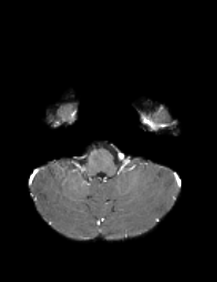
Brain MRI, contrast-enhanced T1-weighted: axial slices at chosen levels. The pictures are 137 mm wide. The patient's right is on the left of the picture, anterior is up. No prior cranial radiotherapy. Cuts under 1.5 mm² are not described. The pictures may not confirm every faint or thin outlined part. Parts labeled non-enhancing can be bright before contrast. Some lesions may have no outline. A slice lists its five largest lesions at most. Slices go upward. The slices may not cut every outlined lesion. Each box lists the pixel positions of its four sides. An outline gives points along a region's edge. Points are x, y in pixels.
Slice 1: No metastasis is outlined at this level.
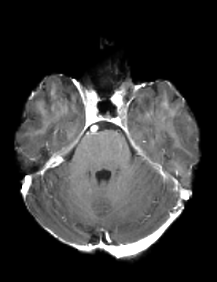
Slice 2: No lesion marked on this slice.
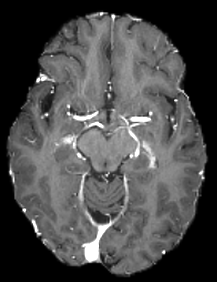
Slice 3: No metastasis is outlined at this level.
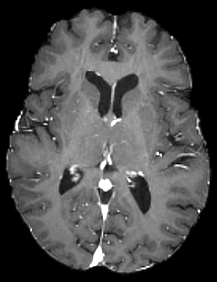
Slice 4: No metastasis is outlined at this level.
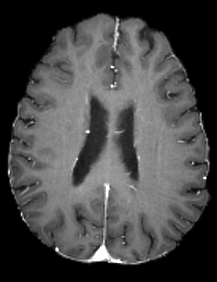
Slice 5: No metastasis is outlined at this level.
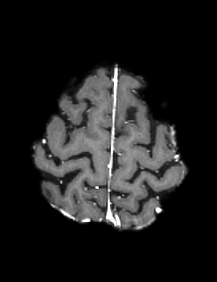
Slice 6: Plaque-like enhancing deposit over the right parietal region, 19 mm long and up to 4 mm thick, outline (50, 203) (60, 205) (71, 215) (73, 215) (76, 220) (71, 219) (68, 216) (63, 215) (61, 212) (53, 208).
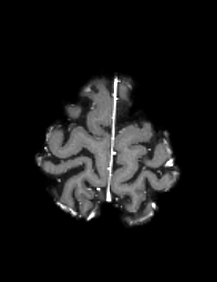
Slice 7: Thin, surface-based enhancing metastasis over the right parietal region, 18 mm long and up to 4 mm thick, outline (57, 200) (59, 200) (61, 203) (69, 205) (78, 214) (80, 214) (80, 216) (77, 216) (76, 214) (73, 214) (73, 213) (70, 211) (66, 211) (64, 209) (61, 208) (55, 201); enhancing nodule in the right frontal region, 6 × 5 mm, box left=84, top=85, right=91, bottom=92.
Findings: Number of metastases: two; total tumor volume 0.25 mL. The largest by volume, 19 × 4 mm, is over the right parietal region.
Impression: Multiple brain metastases.